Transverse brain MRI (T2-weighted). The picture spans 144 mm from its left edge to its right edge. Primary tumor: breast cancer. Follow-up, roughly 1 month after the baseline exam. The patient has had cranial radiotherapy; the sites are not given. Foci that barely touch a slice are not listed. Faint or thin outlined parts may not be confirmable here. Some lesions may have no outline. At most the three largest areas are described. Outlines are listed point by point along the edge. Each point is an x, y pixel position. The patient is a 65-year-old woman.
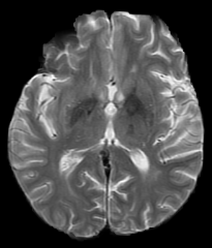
Findings: Edema of 16 × 14 mm is seen at this level, with no outlined lesion in it. Extent of the bright signal: outline 125,209 132,212 128,220 131,225 131,230 128,232 121,232 118,230 116,224 113,221 113,217 120,216.